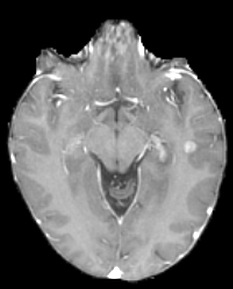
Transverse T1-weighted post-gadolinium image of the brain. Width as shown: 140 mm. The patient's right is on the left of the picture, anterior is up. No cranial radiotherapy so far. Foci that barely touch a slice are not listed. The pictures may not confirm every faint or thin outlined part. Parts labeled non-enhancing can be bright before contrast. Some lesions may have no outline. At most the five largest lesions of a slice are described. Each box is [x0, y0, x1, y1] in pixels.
Findings: In the right occipital lobe there is a faint lesion, 4 mm. Position: box [98, 257, 102, 263]. There is a metastasis in the left cerebral hemisphere, measuring 8 × 5 mm. In the picture: box [159, 149, 166, 162]. A metastasis in the left temporal lobe measures 8 × 8 mm. Location in the picture: box [184, 141, 195, 152].
Impression: Multiple brain metastases.